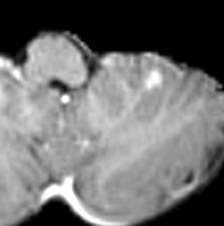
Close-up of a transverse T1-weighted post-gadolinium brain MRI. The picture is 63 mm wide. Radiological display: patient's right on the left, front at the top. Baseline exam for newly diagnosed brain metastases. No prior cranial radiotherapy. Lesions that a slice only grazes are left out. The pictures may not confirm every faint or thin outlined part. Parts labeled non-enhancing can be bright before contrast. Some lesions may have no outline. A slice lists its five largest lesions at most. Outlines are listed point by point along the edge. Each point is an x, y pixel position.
Findings: An enhancing metastasis in the left cerebellar hemisphere measures 8 × 6 mm. Position: outline (152, 65) (163, 72) (163, 87) (147, 92) (145, 78).
Impression: Enhancing metastasis in the left cerebellar hemisphere.